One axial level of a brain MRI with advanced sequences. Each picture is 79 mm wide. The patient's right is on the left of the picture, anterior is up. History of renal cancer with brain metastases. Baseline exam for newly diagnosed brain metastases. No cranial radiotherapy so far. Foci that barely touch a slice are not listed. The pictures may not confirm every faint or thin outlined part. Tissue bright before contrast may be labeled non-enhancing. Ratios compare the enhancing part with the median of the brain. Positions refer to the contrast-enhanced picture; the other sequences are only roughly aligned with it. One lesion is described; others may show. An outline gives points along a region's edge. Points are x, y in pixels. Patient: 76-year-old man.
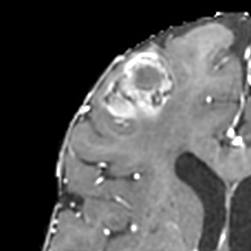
Contrast-enhanced T1-weighted image.
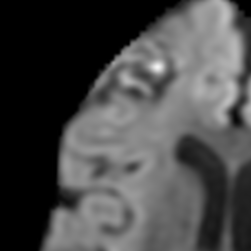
Diffusion-weighted image.
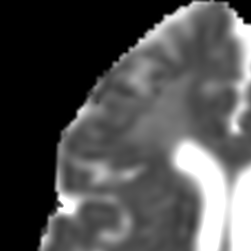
ADC map.
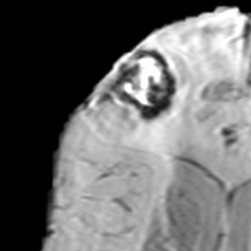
Susceptibility-weighted image.
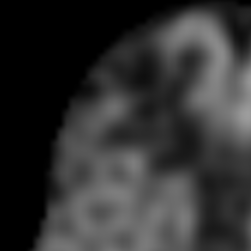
ASL perfusion image.
A lesion in the right frontal lobe measures 26 × 21 mm. It has a part labeled non-enhancing. Position: outline 142,47 156,47 173,68 178,93 156,120 115,122 98,95. The ADC of the enhancing part is about 1.3 times that of brain. The ASL signal of the enhancing part is about 0.4 times that of brain.